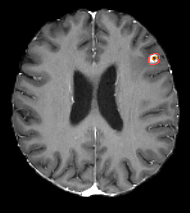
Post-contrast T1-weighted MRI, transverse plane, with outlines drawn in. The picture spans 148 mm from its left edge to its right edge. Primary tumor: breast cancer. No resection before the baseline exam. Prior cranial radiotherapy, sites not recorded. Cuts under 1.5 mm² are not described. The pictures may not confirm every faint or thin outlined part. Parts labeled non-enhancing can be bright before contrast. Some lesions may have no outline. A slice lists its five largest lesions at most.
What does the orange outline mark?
The non-enhancing core, 3 mm.
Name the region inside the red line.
In the left frontal lobe there is a metastasis, 10 × 8 mm. It is partly non-enhancing.